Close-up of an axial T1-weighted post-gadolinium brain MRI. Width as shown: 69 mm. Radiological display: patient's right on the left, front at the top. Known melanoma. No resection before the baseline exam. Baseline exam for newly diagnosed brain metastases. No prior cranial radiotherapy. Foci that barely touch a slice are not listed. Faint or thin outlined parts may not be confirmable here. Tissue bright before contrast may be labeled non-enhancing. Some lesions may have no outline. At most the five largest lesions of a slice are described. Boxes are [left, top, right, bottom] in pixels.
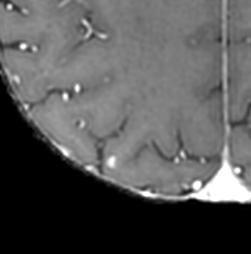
There is an enhancing metastasis in the right parieto-occipital region, measuring 4 mm. In the picture: box [104, 155, 117, 168].